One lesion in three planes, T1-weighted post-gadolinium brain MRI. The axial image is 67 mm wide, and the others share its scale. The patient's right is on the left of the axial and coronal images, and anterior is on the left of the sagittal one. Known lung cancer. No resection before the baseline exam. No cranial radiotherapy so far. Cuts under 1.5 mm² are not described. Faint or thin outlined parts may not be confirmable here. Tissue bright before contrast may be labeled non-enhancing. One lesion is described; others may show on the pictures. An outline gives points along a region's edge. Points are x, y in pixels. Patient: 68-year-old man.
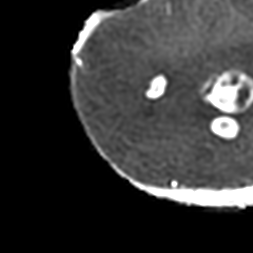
Axial: 8 × 6 mm, outline 158,74 163,74 169,82 164,96 151,100 145,96 145,90 150,80.
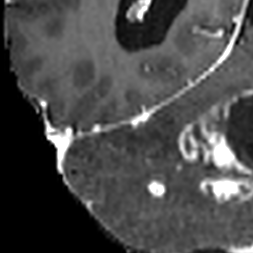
Coronal: 6 × 4 mm, outline 149,181 164,183 167,193 152,197 144,189.
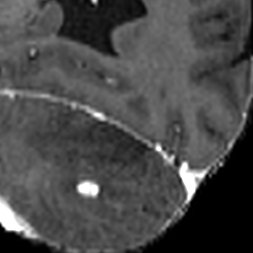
Sagittal: 6 × 4 mm, outline 80,182 96,182 101,192 95,196 81,196 75,192.
Findings: There is a metastasis in the right cerebellar hemisphere. Overall size: 8 × 6 mm axially, 4 mm craniocaudally; volume 0.10 mL.